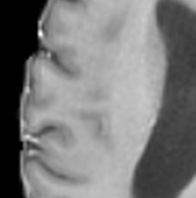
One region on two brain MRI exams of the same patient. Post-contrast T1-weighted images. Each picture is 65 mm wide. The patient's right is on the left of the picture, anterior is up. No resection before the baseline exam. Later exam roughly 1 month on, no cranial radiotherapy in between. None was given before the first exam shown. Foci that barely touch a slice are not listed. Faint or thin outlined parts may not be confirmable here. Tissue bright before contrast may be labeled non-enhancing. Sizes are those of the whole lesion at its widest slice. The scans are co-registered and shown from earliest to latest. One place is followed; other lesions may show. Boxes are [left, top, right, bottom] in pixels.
First exam: no lesion outlined at this place.
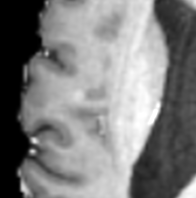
Second exam: 3 mm, 0.01 mL, faint, box [76, 93, 84, 97].
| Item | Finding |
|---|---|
| Lesion | metastasis in the right frontoparietal region |
| Second exam | was not there before and measures 3 mm |